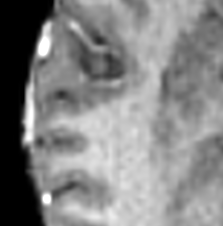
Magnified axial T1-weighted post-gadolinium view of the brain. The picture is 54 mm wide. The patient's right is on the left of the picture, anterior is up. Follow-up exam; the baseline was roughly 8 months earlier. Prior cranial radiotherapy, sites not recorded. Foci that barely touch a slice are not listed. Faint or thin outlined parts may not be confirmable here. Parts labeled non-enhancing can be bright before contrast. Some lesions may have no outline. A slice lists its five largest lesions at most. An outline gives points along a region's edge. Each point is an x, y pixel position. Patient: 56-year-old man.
Findings: Over the right temporal region there is a thin, surface-based enhancing metastasis, 16 mm long and up to 3 mm thick. In the picture: outline 31,82 34,83 34,100 37,106 34,111 34,147 33,149 26,149 23,141 25,134 25,93 31,88.
Impression: Thin, surface-based enhancing metastasis over the right temporal region.